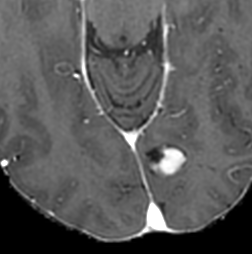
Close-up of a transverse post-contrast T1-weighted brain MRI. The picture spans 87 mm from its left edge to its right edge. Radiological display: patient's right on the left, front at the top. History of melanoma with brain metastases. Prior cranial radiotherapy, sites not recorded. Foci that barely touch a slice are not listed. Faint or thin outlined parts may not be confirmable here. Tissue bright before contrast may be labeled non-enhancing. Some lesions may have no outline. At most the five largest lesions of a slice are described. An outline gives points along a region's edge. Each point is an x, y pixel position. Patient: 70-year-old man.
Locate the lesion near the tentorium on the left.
Outline 167,142 188,154 188,161 173,176 157,174 150,167 161,158 161,149.
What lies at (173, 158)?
Near the tentorium on the left there is a metastatic lesion, 14 × 11 mm. It has a part labeled non-enhancing.